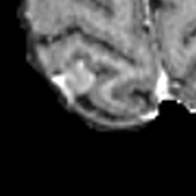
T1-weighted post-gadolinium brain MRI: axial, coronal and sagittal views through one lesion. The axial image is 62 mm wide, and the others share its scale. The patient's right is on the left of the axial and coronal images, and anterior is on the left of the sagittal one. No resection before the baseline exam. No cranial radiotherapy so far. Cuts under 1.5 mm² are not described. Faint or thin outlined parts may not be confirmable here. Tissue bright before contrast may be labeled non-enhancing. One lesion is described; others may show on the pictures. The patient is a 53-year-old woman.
Axial: 14 × 14 mm.
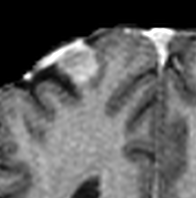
Coronal: 16 × 13 mm.
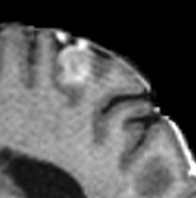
Sagittal: 15 × 13 mm.
{"lesion": "enhancing lesion in the right parietal lobe", "size": "14 × 14 mm axial, 13 mm high, 0.74 mL"}